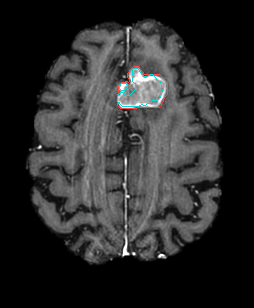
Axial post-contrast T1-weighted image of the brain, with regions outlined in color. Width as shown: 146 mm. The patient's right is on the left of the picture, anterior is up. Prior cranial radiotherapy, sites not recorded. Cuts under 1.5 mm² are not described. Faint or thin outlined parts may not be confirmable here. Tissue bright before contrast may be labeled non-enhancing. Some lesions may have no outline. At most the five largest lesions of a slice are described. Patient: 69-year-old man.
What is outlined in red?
There is a metastatic lesion in the left frontal lobe, measuring 31 × 27 mm. It has a part labeled non-enhancing.
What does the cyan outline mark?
The part labeled non-enhancing, 27 × 22 mm.